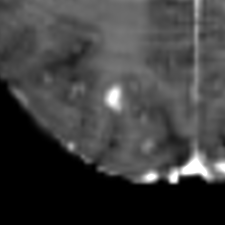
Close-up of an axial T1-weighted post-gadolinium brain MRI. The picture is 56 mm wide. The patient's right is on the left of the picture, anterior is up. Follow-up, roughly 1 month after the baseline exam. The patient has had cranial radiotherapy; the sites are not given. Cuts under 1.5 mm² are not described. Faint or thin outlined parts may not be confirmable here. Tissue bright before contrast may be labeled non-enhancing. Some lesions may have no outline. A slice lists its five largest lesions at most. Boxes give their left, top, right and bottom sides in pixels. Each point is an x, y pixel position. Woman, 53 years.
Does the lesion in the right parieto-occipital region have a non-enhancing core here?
No non-enhancing core is outlined in it.
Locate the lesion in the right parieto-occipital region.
Box left=104, top=81, right=124, bottom=116.